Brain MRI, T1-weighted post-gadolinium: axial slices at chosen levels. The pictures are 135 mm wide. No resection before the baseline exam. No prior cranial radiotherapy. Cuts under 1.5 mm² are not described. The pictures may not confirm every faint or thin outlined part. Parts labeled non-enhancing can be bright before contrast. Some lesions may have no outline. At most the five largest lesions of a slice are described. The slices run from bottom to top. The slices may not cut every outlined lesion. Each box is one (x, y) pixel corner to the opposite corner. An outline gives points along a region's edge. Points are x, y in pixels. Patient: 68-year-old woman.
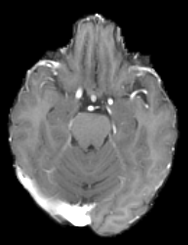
Slice 1: No metastasis is outlined at this level.
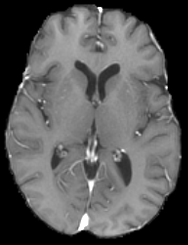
Slice 2: No metastasis recorded here.
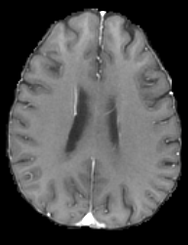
Slice 3: No lesion marked on this slice.
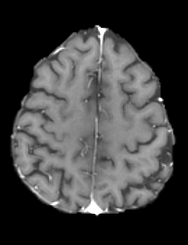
Slice 4: No lesion marked on this slice.
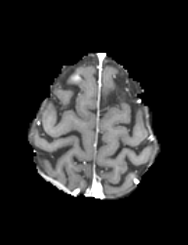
Slice 5: Plaque-like enhancing deposit over the right parietal region, 34 mm long and up to 5 mm thick, outline 36,165 39,166 39,168 41,169 46,175 51,176 53,178 58,180 61,182 63,185 65,185 67,187 70,188 74,194 73,195 67,194 66,192 64,192 62,191 61,189 58,189 55,186 52,185 50,182 46,182 46,181 39,175 38,170 36,169; metastatic lesion in the right frontal region, 8 × 7 mm, box (71, 74) to (81, 83).
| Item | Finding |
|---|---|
| Metastases | 2, total 1.8 mL |
| Largest by volume | 34 × 6 mm over the right parietal region |